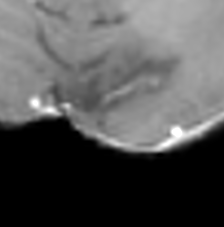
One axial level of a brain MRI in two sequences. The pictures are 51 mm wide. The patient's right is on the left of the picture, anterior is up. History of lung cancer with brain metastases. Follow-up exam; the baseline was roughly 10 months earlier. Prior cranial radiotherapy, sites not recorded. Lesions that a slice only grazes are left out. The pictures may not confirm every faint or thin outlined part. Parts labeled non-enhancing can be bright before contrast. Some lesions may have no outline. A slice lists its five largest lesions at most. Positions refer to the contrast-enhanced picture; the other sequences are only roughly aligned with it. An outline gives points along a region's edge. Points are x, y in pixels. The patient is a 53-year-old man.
Post-contrast T1-weighted image.
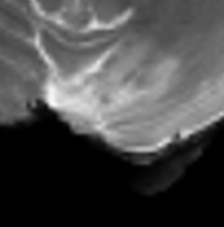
T2-weighted image.
Findings: A resection cavity of 12 × 6 mm lies in the left cerebellar hemisphere. T2/FLAIR-bright signal of 17 × 8 mm, edema or treatment change, borders it. Position: outline 142,60 179,62 166,83 160,75 140,76 133,83 128,72. In the left cerebellar hemisphere there is enhancement along the surgical cavity, 13 mm long and up to 2 mm thick. Its enhancement is faint at this level. The bright signal around the cavity reaches it. Position: outline 140,75 155,75 159,81 157,85 146,82 134,85 127,94 117,94 114,100 107,100 108,94 115,94 123,85 135,81.
Impression: Enhancing tissue at the cavity margin in the left cerebellar hemisphere.